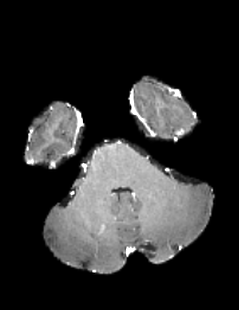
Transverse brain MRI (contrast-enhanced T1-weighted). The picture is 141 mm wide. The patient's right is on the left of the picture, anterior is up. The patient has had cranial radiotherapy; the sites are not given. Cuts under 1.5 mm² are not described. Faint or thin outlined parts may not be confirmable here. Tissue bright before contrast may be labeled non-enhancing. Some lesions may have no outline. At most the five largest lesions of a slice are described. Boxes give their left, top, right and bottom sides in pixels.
A resection cavity of 12 × 9 mm lies in the left cerebellar hemisphere. Position: box left=138, top=242, right=157, bottom=260. Enhancement along the surgical cavity, 9 × 9 mm in two parts, lies in the left cerebellar hemisphere. Its enhancement is faint at this level. Position: parts at box left=140, top=249, right=154, bottom=254 and box left=143, top=240, right=151, bottom=245.